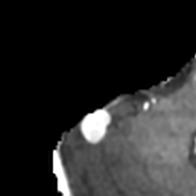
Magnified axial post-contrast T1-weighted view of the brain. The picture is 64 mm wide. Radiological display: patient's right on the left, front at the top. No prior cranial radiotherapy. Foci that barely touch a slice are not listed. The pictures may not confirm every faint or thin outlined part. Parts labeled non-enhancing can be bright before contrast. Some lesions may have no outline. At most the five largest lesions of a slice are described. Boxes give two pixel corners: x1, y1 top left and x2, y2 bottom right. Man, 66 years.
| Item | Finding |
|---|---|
| Lesion 1 | enhancing metastasis in the right cerebellar hemisphere, 12 × 10 mm; box x1=79 y1=109 x2=111 y2=144 |